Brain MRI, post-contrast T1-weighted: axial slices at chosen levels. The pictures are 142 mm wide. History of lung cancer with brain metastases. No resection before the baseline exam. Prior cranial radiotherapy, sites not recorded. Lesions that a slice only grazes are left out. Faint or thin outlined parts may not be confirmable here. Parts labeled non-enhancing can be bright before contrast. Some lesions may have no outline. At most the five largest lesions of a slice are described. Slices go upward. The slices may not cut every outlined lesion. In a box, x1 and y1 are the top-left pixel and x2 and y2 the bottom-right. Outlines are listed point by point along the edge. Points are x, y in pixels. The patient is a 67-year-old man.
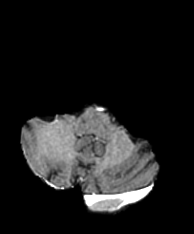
Slice 1: No lesion marked on this slice.
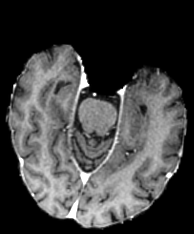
Slice 2: No lesion marked on this slice.
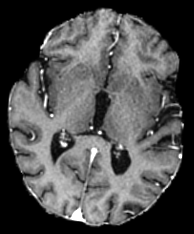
Slice 3: No metastasis is outlined at this level.
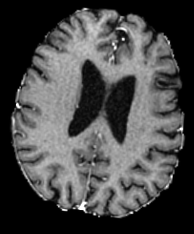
Slice 4: No lesion marked on this slice.
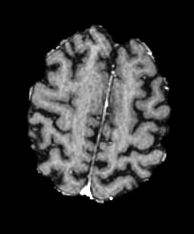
Slice 5: No metastasis recorded here.
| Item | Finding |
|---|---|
| Metastases | none outlined |